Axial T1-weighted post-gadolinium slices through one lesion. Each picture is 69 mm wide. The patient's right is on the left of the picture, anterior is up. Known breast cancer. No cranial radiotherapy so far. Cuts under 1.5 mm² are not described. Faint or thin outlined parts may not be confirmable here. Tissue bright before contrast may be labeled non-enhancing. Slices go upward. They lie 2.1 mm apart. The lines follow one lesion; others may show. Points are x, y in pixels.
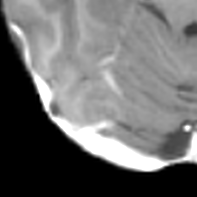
Slice 1: the lesion has no outline here.
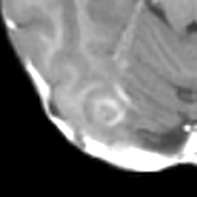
Slice 2: 10 × 8 mm, faint, (104, 107).
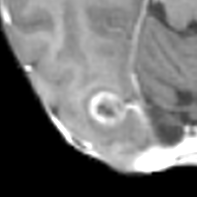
Slice 3: 14 × 12 mm, with a non-enhancing core, (107, 108).
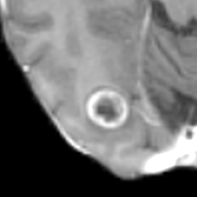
Slice 4: 16 × 14 mm, with a non-enhancing core, (109, 109).
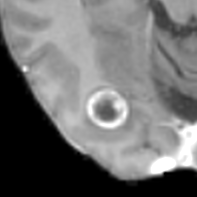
Slice 5: 16 × 14 mm, with a non-enhancing core, (105, 108).
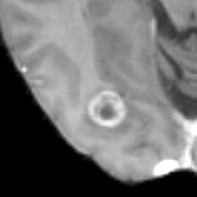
Slice 6: 14 × 14 mm, with a non-enhancing core, (108, 109).
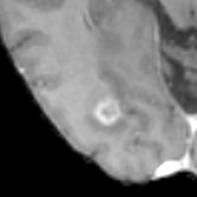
Slice 7: 12 × 11 mm, (107, 110).
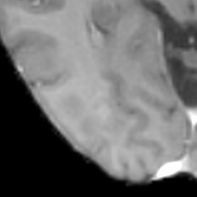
Slice 8: the lesion has no outline here.
- The images show a metastatic lesion in the right temporo-occipital region.
- It measures 16 × 14 mm in the axial plane and 14 mm in total height, with a volume of 1.5 mL.
- About 23% of the lesion does not enhance.